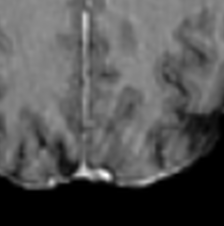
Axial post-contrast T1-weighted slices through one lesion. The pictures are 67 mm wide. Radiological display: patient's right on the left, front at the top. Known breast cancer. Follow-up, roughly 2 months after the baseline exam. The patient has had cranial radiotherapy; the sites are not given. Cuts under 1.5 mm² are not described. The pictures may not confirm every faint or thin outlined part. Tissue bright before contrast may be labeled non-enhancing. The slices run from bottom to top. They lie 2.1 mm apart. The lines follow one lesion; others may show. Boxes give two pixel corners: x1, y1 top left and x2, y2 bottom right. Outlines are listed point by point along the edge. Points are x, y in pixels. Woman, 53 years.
Slice 1: the lesion has no outline here.
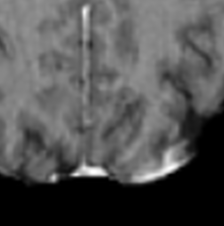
Slice 2: 17 mm long and up to 5 mm thick, outline 170,146 176,147 176,157 183,161 182,167 162,176 158,181 132,182 133,176 151,173 155,167 160,166 162,153.
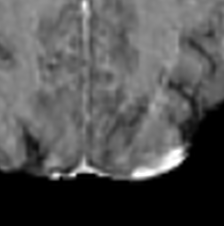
Slice 3: 18 mm long and up to 5 mm thick, outline 170,146 183,147 184,161 177,167 167,169 163,174 149,176 144,181 132,180 133,169 151,166 169,150.
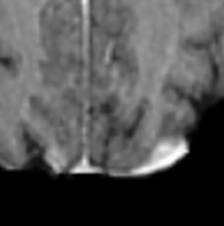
Slice 4: 19 × 9 mm, box x1=132 y1=136 x2=188 y2=174.
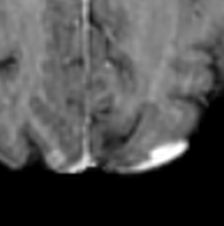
Slice 5: 19 mm long and up to 7 mm thick, box x1=132 y1=139 x2=188 y2=174.
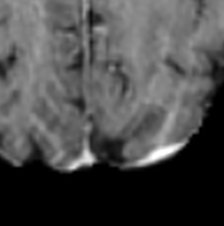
Slice 6: 14 mm long and up to 5 mm thick, box x1=136 y1=143 x2=178 y2=167.
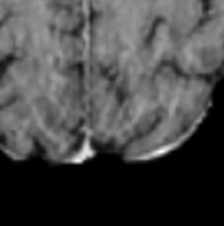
Slice 7: 14 mm long and up to 3 mm thick, outline 177,139 183,141 176,150 164,153 162,157 154,160 141,159 142,153 158,150 160,146 166,143 174,143.
The images show a thin, surface-based enhancing metastasis over the left parieto-occipital region. It extends over 19 mm in the axial plane and 13 mm in height; volume 0.81 mL.